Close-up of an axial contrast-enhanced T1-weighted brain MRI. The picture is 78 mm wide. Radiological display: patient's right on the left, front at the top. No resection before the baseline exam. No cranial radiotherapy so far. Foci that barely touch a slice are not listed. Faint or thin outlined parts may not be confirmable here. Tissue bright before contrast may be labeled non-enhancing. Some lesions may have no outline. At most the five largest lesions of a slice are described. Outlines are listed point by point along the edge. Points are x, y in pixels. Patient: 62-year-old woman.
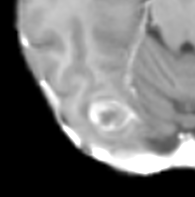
{"lesion 1": "centrally non-enhancing metastasis in the right temporo-occipital region, 18 × 15 mm, non-enhancing center; outline (103, 98) (111, 98) (133, 114) (127, 132) (119, 137) (98, 131) (87, 114) (93, 101) (101, 101)"}